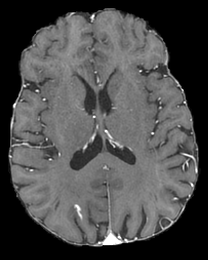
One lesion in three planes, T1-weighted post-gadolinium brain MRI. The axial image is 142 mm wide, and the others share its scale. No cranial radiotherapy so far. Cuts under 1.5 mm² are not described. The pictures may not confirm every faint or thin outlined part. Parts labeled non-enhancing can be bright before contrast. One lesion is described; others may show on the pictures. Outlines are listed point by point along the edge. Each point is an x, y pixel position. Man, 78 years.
Axial: 13 × 5 mm, outline (74, 204) (78, 204) (82, 207) (81, 211) (83, 216) (82, 222) (80, 222) (80, 219) (74, 209).
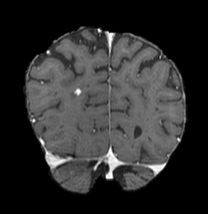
Coronal: 6 × 6 mm, outline (76, 88) (80, 88) (82, 90) (82, 94) (80, 96) (74, 94).
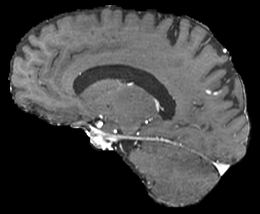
Sagittal: 12 × 6 mm, outline (205, 89) (210, 89) (213, 92) (218, 91) (221, 89) (222, 94) (220, 95) (207, 94) (205, 92).
The images show an enhancing lesion in the right parieto-occipital region. Overall size: 13 × 5 mm axially, 6 mm craniocaudally; volume 0.13 mL.